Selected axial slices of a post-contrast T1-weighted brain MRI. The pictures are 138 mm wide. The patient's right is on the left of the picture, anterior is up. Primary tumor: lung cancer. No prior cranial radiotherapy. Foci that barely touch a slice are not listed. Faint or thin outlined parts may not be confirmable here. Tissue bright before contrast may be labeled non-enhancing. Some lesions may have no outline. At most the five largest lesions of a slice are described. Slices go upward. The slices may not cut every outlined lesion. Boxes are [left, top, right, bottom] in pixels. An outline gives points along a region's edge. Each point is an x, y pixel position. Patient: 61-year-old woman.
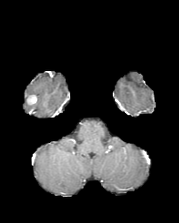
Slice 1: Enhancing nodule in the right temporal lobe, 10 × 8 mm.
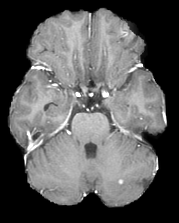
Slice 2: Enhancing nodule in the left cerebellar hemisphere, 5 mm.
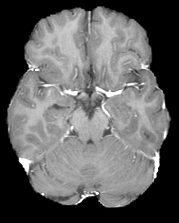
Slice 3: Metastasis in the left cerebellar hemisphere, 4 mm, (119, 180).
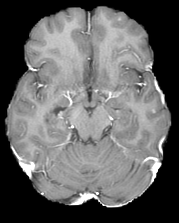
Slice 4: Enhancing lesion in the left frontal lobe, 3 mm; enhancing metastasis in the left temporal lobe, 4 mm.
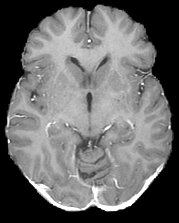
Slice 5: No lesion marked on this slice.
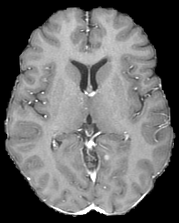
Slice 6: Enhancing lesion near the tentorium on the left, 5 × 4 mm.
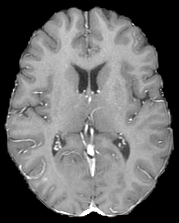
Slice 7: Lesion in the right occipital lobe, 4 mm, (43, 179).
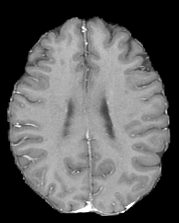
Slice 8: No metastasis recorded here.
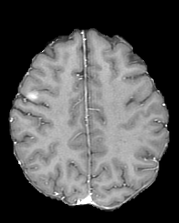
Slice 9: Enhancing nodule in the right frontal lobe, 10 × 9 mm.
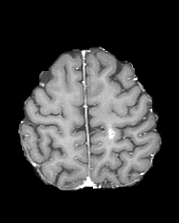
Slice 10: Metastasis in the left frontoparietal region, 10 × 6 mm.
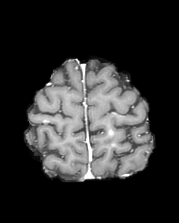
Slice 11: Enhancing metastasis in the right frontoparietal region, 5 × 3 mm; lesion in the left frontoparietal region, 5 × 5 mm; metastatic lesion in the left frontoparietal region, 10 × 4 mm; metastasis in the left parietal lobe, 4 mm.
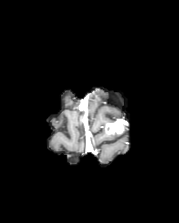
Slice 12: Metastatic lesion in the left frontoparietal region, 18 × 12 mm.
The exam shows 13 outlined metastases, 3.0 mL in all. The largest by volume, 18 × 12 mm, is in the left frontoparietal region.